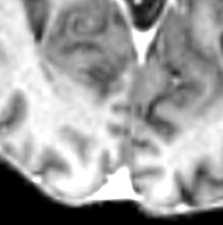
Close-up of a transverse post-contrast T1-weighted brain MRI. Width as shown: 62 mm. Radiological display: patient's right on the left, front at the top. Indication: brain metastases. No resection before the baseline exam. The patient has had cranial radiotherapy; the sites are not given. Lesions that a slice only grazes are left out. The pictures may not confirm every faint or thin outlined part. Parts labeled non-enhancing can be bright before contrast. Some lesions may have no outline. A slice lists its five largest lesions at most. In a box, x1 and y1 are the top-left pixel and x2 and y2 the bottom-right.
Findings: An enhancing lesion in the paramedian parieto-occipital region measures 4 mm. In the picture: box x1=119 y1=72 x2=132 y2=82.
Impression: Enhancing nodule in the paramedian parieto-occipital region.